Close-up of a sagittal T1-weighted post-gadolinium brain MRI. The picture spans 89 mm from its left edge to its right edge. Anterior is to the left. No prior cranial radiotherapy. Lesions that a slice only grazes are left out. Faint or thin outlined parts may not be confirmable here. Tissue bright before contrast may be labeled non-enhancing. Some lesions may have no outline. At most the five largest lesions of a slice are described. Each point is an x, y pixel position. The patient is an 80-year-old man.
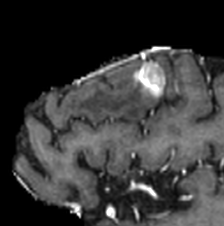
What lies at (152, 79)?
A plaque-like enhancing deposit, 36 mm from end to end in three parts, lies over the left frontal region.